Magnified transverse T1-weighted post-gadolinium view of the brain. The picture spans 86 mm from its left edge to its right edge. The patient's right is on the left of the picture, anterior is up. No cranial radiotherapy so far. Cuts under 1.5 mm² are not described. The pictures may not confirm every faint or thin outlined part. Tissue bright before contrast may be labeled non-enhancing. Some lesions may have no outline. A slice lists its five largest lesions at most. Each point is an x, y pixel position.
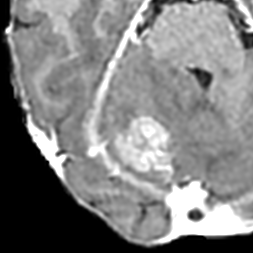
{"lesion 1": "enhancing mass in the right cerebellar hemisphere, 26 × 20 mm; (145, 144)"}